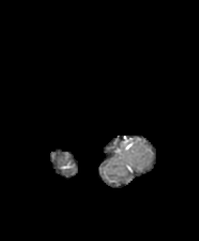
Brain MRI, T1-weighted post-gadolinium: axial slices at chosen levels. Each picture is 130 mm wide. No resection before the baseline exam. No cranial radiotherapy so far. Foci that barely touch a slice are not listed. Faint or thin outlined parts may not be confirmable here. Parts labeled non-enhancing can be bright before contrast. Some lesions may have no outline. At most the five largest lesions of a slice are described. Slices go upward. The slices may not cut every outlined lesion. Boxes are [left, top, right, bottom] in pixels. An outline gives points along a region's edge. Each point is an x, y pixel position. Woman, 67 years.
Slice 1: Metastasis in the left cerebellar hemisphere, 6 × 3 mm, box [125, 143, 133, 150].
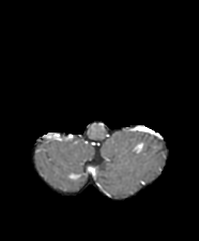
Slice 2: Metastasis in the right cerebellar hemisphere, 9 × 5 mm, box [67, 173, 81, 180]; enhancing metastasis in the left cerebellar hemisphere, 10 × 6 mm, box [133, 141, 144, 154].
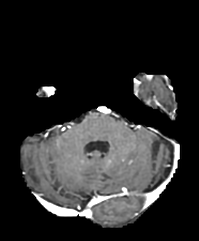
Slice 3: Metastasis in the left cerebellar hemisphere, 4 mm, box [128, 160, 134, 166].
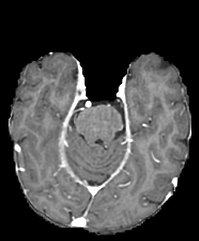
Slice 4: Metastasis near the tentorium on the right, 5 × 2 mm, box [64, 140, 69, 147].
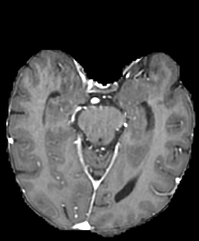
Slice 5: No lesion marked on this slice.
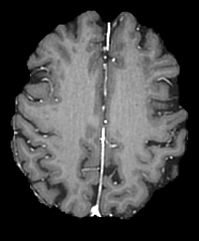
Slice 6: No metastasis recorded here.
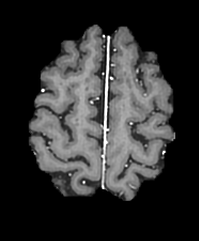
Slice 7: No lesion marked on this slice.
Number of metastases: five; total tumor volume 0.36 mL. The largest by volume lies in the left cerebellar hemisphere and measures 10 × 6 mm.